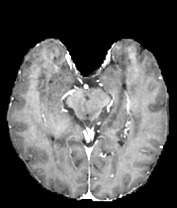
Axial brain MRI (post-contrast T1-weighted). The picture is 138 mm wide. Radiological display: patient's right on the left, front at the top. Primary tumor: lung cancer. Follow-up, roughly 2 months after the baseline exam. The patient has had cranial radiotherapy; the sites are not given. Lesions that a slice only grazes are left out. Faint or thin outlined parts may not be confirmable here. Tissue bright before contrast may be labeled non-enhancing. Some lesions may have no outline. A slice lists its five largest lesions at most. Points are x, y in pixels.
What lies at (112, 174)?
An enhancing lesion in the left parieto-occipital region measures 4 mm.
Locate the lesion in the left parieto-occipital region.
(112, 174).